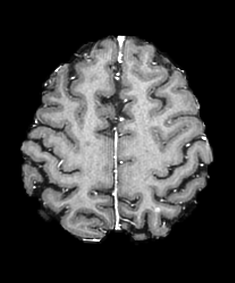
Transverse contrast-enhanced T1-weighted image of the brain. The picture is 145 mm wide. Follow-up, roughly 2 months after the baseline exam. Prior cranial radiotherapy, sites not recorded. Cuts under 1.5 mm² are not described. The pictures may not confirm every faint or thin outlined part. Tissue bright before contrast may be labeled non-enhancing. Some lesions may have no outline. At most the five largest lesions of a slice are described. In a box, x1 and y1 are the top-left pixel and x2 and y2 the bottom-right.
A metastasis, 4 mm, lies in the left parietal lobe. Position: box x1=154 y1=207 x2=161 y2=213.